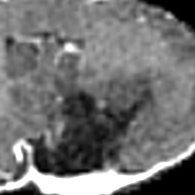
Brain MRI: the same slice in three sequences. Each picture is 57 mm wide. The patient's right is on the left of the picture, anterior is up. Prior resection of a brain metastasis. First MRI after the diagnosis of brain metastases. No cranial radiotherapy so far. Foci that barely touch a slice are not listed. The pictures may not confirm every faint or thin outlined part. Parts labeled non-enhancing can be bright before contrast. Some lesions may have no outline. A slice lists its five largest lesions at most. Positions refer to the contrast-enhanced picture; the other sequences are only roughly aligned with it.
Contrast-enhanced T1-weighted image.
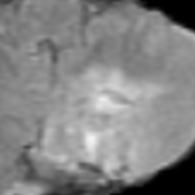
FLAIR image.
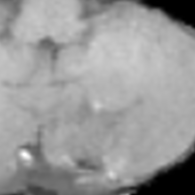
Pre-contrast T1-weighted image.
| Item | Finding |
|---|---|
| Cavity | in the left cerebellar hemisphere, 36 × 25 mm, edema 24 × 13 mm |